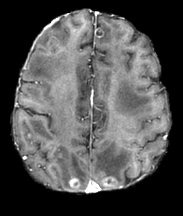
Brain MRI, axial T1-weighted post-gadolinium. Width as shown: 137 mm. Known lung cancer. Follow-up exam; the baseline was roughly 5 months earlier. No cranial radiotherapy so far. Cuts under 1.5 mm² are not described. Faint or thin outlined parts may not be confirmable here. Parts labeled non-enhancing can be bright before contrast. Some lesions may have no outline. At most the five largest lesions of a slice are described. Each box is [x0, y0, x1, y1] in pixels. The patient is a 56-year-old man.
{"lesions on this slice": 5, "lesion 1": "lesion in the right parietal lobe, 4 mm, faint; box [27, 133, 32, 138]", "lesion 2": "faint lesion in the right parietal lobe, 3 mm; box [59, 154, 62, 158]", "lesion 3": "enhancing lesion in the right parieto-occipital region, 11 × 9 mm; box [69, 178, 81, 191]", "lesion 4": "enhancing nodule in the paramedian frontal region, 8 × 8 mm, non-enhancing center; box [94, 29, 103, 38]", "lesion 5": "enhancing lesion in the left parieto-occipital region, 13 × 11 mm; box [101, 176, 118, 190]"}